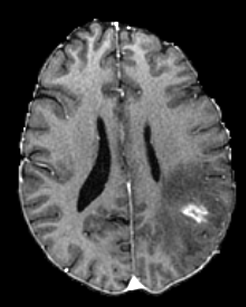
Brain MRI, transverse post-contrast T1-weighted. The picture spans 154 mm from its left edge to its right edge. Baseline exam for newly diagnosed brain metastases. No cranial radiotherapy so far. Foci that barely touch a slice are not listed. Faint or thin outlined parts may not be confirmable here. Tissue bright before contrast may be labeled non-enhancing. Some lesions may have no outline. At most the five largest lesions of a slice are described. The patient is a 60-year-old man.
- Enhancing tissue at the cavity margin in the left parietal lobe measures 20 × 12 mm.